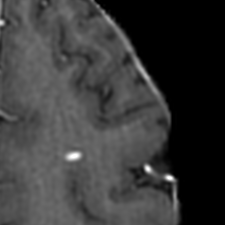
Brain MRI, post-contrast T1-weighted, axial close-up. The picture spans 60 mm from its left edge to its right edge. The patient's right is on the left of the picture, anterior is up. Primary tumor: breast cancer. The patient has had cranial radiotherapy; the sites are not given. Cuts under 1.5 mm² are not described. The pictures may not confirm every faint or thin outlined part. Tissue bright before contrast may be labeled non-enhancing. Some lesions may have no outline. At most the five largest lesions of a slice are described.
- A metastasis in the left frontal lobe measures 6 × 4 mm.